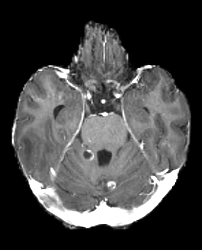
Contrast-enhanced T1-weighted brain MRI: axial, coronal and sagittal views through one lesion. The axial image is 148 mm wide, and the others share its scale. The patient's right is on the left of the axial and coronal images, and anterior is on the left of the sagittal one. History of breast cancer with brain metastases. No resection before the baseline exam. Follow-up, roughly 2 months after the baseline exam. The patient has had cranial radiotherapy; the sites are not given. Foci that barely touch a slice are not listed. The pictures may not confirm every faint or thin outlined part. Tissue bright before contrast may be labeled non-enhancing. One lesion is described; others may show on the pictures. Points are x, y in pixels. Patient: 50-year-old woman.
Axial: 8 × 7 mm, (111, 184).
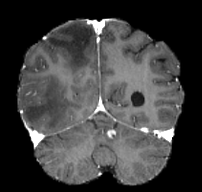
Coronal: 9 × 8 mm, (111, 133).
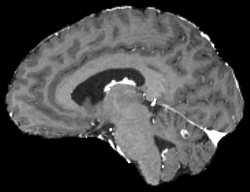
Sagittal: 8 × 6 mm, (184, 133).
{"lesion": "enhancing lesion in the left medial cerebellum", "size": "8 × 7 mm axial, 8 mm high, 0.21 mL", "non-enhancing core": "6%"}